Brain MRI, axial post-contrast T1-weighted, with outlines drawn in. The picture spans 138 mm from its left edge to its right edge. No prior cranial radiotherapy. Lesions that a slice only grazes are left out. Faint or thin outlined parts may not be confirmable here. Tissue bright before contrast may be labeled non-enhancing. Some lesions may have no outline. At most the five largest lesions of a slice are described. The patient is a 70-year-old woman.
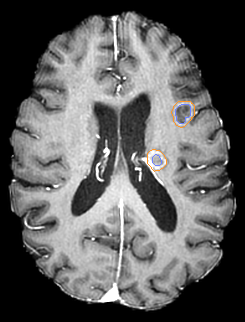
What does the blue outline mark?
The non-enhancing core, 11 × 9 mm.
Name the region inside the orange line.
A metastatic lesion in the left subinsular region measures 12 × 10 mm. Its center does not enhance. In the left frontal lobe there is a lesion, 15 × 12 mm.